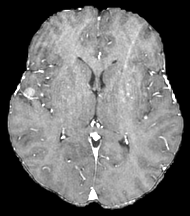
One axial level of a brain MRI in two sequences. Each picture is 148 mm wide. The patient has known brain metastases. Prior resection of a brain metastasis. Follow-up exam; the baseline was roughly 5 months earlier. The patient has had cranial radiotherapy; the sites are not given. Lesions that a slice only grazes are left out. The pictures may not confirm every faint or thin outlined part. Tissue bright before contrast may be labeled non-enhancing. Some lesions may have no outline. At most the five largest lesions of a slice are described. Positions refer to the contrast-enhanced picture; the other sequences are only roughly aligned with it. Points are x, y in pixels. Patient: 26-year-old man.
Contrast-enhanced T1-weighted image.
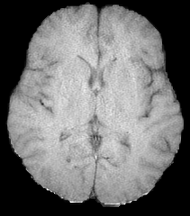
Pre-contrast T1-weighted image.
- There is an enhancing nodule in the right frontotemporal region, measuring 9 × 9 mm. Location in the picture: (29, 92).